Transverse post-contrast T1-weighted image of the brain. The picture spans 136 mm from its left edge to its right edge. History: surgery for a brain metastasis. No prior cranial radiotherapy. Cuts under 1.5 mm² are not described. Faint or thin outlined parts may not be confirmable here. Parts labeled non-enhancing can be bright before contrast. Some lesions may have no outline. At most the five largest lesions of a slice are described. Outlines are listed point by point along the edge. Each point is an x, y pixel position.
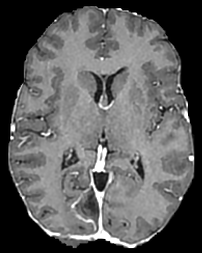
- A resection cavity of 31 × 17 mm lies in the right parieto-occipital region. Position: outline (93, 188) (96, 192) (100, 211) (100, 233) (96, 232) (96, 226) (93, 220) (89, 218) (84, 218) (75, 211) (75, 206) (80, 201) (83, 193).
- Enhancement along the surgical cavity in the right parieto-occipital region measures 31 × 15 mm in two parts. Position: parts at outline (79, 197) (81, 197) (81, 201) (75, 207) (75, 210) (79, 214) (82, 215) (83, 217) (85, 218) (90, 218) (92, 220) (94, 220) (95, 221) (96, 225) (97, 226) (97, 230) (94, 234) (94, 228) (93, 226) (89, 222) (85, 222) (77, 218) (75, 215) (75, 213) (72, 211) (72, 203) and (86, 190).